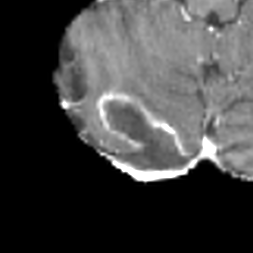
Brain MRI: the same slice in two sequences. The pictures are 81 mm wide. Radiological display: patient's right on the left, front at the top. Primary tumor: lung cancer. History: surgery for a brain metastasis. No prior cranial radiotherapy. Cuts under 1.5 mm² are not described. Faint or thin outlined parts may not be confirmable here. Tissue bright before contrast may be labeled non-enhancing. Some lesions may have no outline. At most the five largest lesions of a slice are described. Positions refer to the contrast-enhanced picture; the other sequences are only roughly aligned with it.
T1-weighted post-gadolinium image.
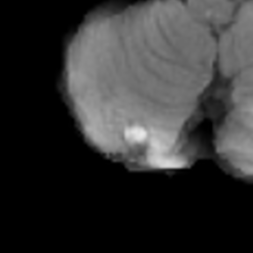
T2 FLAIR image.
A resection cavity of 27 × 11 mm lies in the right cerebellar hemisphere. There is enhancing tissue at the cavity margin in the right cerebellar hemisphere, measuring 35 mm long and up to 5 mm thick.